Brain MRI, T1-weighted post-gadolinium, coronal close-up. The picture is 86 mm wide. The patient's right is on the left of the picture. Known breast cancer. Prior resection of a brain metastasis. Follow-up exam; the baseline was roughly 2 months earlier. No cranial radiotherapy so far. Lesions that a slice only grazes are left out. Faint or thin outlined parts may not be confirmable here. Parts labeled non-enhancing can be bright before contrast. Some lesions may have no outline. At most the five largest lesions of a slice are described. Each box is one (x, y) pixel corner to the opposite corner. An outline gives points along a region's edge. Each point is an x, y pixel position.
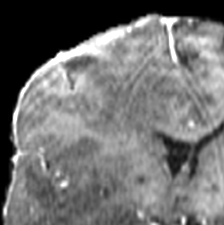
{"cavity": "in the right frontal lobe, 16 × 12 mm; box (62, 52) to (97, 89)", "lesion 1": "enhancing tissue at the cavity margin in the right frontal lobe, 14 × 12 mm in two parts; parts at box (53, 71) to (56, 76) and outline 58,66 62,66 66,73 65,79 67,89 73,89 78,77 82,74 87,75 87,80 80,86 79,93 74,95 59,95 55,93 54,89 63,81 63,77 61,72 58,70", "lesion 2": "enhancement along the surgical cavity in the right frontal lobe, 8 × 4 mm; box (89, 49) to (109, 62)"}